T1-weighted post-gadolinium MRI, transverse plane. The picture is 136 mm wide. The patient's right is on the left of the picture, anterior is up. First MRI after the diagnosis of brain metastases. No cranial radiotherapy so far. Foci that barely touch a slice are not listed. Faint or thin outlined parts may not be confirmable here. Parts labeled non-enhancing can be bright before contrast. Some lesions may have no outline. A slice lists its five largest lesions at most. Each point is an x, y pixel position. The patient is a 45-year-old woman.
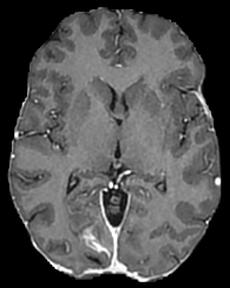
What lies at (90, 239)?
Enhancing tissue at the cavity margin in the right parieto-occipital region measures 23 × 14 mm in two parts.